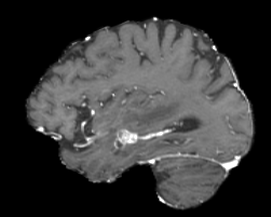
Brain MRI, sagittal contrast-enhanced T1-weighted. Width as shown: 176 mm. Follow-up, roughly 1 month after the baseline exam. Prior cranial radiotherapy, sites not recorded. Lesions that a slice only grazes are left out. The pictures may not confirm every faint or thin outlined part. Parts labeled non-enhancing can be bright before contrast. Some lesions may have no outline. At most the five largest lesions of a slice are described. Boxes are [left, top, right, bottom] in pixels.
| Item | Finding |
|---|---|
| Lesion 1 | enhancing lesion in the left cerebral hemisphere, 17 × 13 mm, small non-enhancing parts; box [114, 129, 138, 149] |